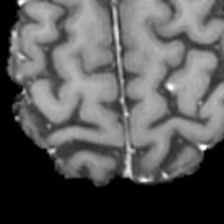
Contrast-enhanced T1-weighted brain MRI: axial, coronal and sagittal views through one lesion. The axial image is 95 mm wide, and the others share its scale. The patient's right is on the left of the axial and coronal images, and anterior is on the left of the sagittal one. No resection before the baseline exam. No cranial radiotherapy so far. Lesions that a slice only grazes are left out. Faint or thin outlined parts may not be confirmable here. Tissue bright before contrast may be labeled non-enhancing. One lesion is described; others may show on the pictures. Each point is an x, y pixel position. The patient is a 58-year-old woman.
Axial: 5 × 4 mm, (170, 86).
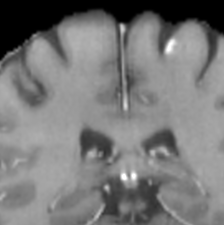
Coronal: 8 × 5 mm, (170, 46).
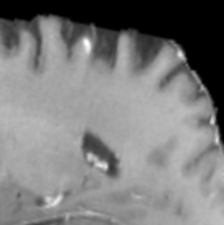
Sagittal: 7 × 4 mm, (86, 44).
{"lesion": "enhancing nodule in the left frontoparietal region", "size": "5 × 4 mm axial, 8 mm high, 0.08 mL"}